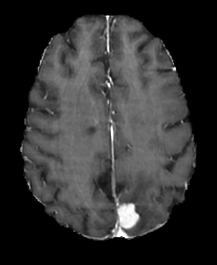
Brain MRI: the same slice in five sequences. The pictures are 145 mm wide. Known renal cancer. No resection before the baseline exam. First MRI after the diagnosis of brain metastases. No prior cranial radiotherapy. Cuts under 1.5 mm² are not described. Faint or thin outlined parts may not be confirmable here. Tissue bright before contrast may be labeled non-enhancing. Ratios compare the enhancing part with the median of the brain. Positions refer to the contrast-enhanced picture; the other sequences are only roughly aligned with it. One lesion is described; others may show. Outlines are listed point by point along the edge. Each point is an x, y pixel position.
Post-contrast T1-weighted image.
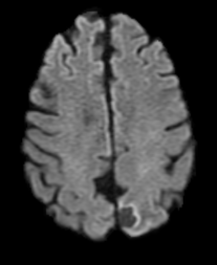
Diffusion-weighted image.
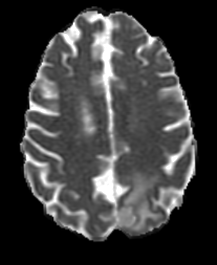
ADC map.
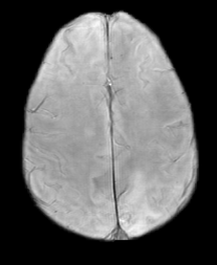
Susceptibility-weighted image.
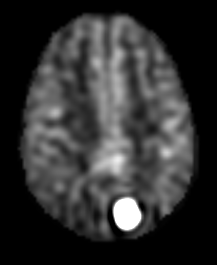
ASL perfusion image.
A metastatic lesion in the left parietal lobe measures 20 × 17 mm. Position: outline 129,202 135,203 136,210 139,213 139,223 132,230 124,230 119,227 117,223 117,208 121,203. The ADC of the enhancing part is about 1.6 times that of brain. There is no marked susceptibility signal loss in it. The ASL signal of the enhancing part is about 18.6 times that of brain.